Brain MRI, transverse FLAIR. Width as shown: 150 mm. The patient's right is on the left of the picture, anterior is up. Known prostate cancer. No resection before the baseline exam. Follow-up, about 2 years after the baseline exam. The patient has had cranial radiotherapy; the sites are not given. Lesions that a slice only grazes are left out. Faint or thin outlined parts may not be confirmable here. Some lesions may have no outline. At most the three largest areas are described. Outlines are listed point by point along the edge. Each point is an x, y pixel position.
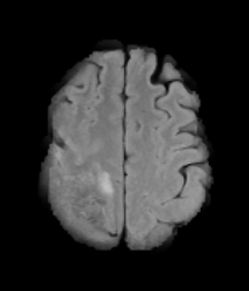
Edema of 14 × 9 mm is seen at this level, with no outlined lesion in it. Extent of the bright signal: outline 105,172 109,172 110,187 113,190 112,194 103,193 100,187 97,185 97,179 100,175 103,175.